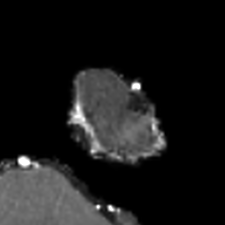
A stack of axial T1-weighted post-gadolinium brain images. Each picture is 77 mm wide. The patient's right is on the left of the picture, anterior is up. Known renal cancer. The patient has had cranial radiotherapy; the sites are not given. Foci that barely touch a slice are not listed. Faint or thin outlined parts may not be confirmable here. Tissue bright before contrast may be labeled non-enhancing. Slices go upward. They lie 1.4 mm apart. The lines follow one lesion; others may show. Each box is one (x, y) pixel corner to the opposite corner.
Slice 1: the lesion has no outline here.
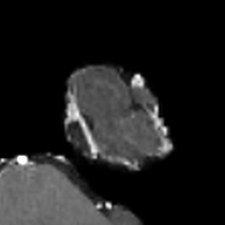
Slice 2: 10 mm long and up to 3 mm thick, box (154, 107) to (167, 136).
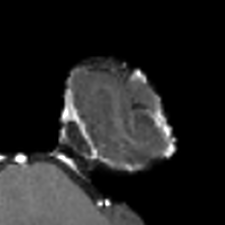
Slice 3: 16 mm long and up to 5 mm thick, box (152, 98) to (175, 142).
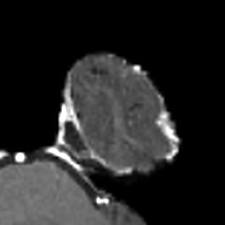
Slice 4: 14 mm long and up to 5 mm thick, box (154, 109) to (179, 146).
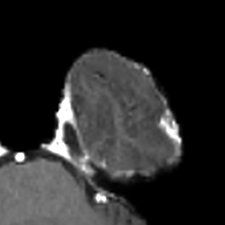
Slice 5: 13 × 7 mm, box (158, 109) to (181, 146).
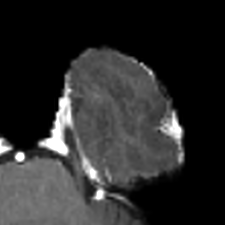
Slice 6: 16 × 8 mm, box (160, 101) to (181, 145).
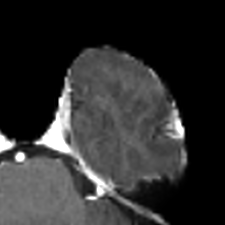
Slice 7: 11 × 7 mm, box (166, 109) to (185, 142).
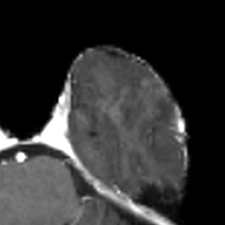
Slice 8: 12 × 6 mm, box (170, 107) to (185, 142).
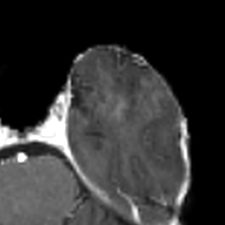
Slice 9: the lesion has no outline here.
{"lesion": "thin, surface-based enhancing metastasis over the left temporal region", "size": "16 mm in the axial plane and 10 mm in height, 0.48 mL"}